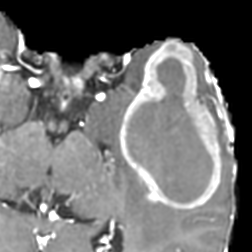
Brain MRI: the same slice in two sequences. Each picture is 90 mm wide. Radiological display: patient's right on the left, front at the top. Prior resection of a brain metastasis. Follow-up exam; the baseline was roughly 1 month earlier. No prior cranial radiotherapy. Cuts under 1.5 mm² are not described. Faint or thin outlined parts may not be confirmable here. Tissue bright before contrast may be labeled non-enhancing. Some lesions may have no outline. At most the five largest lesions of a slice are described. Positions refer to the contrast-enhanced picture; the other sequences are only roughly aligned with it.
Post-contrast T1-weighted image.
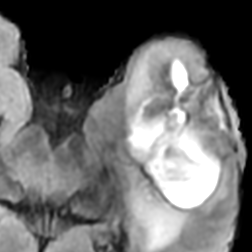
FLAIR image.
There is a surgical cavity in the left temporal lobe, 18 × 9 mm on this slice. There is outlined tumor tissue touching the cavity in the left cerebral hemisphere, measuring 62 × 35 mm. It has a part labeled non-enhancing. Edema of 30 × 22 mm is outlined next to it on this slice.